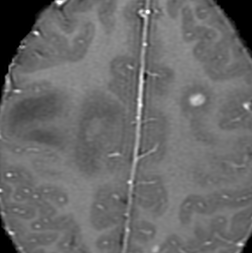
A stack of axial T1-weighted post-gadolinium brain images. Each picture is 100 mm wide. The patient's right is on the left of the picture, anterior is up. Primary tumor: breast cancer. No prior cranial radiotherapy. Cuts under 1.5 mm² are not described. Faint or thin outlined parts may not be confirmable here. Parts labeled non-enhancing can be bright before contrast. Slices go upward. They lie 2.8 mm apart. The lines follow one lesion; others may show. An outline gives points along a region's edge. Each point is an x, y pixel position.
Slice 1: the lesion has no outline here.
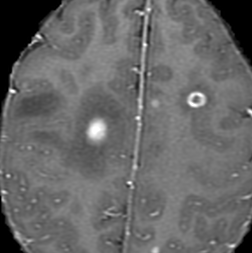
Slice 2: 10 × 9 mm, outline (96, 118) (102, 118) (108, 125) (108, 136) (103, 141) (90, 141) (86, 133) (90, 122).
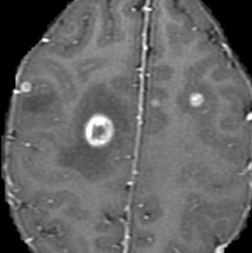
Slice 3: 14 × 13 mm, with a non-enhancing core, outline (95, 113) (110, 117) (115, 125) (114, 138) (100, 148) (93, 148) (84, 134) (86, 122).
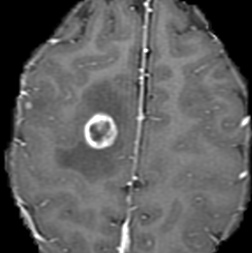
Slice 4: 15 × 14 mm, with a non-enhancing core, outline (95, 113) (109, 114) (118, 127) (115, 143) (102, 150) (90, 148) (83, 134) (86, 121).
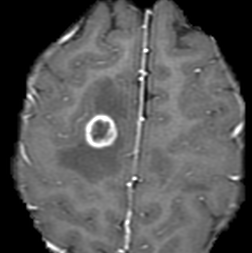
Slice 5: 15 × 14 mm, with a non-enhancing core, outline (97, 113) (112, 117) (118, 127) (118, 137) (109, 148) (92, 148) (86, 144) (86, 122).
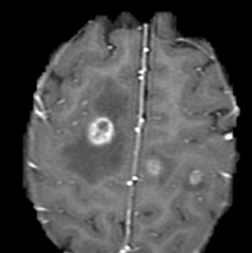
Slice 6: 13 × 12 mm, with a non-enhancing core, outline (96, 115) (108, 115) (116, 125) (112, 142) (100, 148) (91, 144) (85, 134).
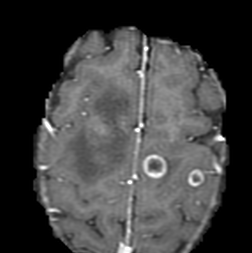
Slice 7: 6 × 5 mm, faint, outline (98, 122) (108, 125) (109, 132) (107, 136) (100, 137) (97, 134) (95, 127).
Findings: The images show a metastasis in the right frontal lobe. It measures 15 × 14 mm in the axial plane and 16 mm in total height, with a volume of 1.7 mL. The non-enhancing core makes up 21% of its volume.